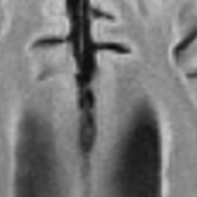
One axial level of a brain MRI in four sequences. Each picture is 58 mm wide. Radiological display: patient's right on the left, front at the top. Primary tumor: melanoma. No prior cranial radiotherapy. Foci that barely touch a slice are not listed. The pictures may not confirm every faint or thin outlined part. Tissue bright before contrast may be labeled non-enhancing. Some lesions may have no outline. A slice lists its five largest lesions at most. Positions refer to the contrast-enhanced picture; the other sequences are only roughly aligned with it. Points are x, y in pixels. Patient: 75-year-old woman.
FLAIR image.
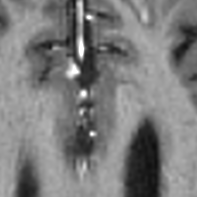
Contrast-enhanced T1-weighted image.
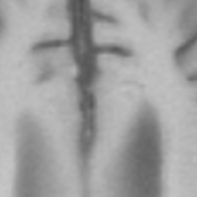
Pre-contrast T1-weighted image.
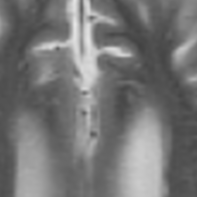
T2-weighted image.
{"lesion 1": "metastasis in the paramedian frontal region, 7 × 4 mm; (72, 69)", "lesion 2": "lesion in the left frontal lobe, 8 × 4 mm in the part shown, faint; (137, 3)"}